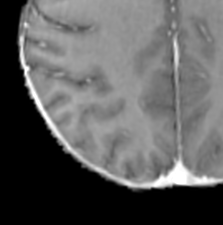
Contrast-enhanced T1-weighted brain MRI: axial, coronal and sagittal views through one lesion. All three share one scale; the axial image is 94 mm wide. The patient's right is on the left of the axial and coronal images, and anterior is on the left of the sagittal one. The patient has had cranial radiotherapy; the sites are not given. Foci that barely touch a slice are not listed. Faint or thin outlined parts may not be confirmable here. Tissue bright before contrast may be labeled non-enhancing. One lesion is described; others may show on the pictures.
Axial: 71 mm long and up to 3 mm thick.
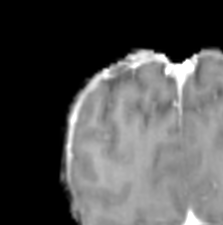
Coronal: 62 × 19 mm.
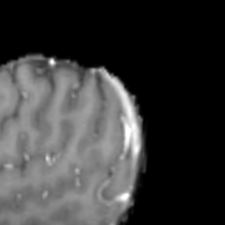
Sagittal: 36 × 10 mm.
There is a plaque-like enhancing deposit over the right parieto-occipital region. It extends over 71 mm in the axial plane and 56 mm in height; volume 6.2 mL.